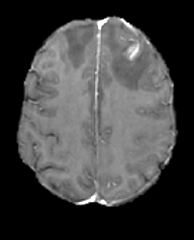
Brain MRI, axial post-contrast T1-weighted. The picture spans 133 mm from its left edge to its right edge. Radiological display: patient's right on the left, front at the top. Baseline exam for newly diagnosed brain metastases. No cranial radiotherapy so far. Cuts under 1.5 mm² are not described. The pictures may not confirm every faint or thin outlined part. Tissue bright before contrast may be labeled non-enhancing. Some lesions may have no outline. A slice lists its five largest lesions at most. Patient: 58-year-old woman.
An enhancing lesion, 14 × 10 mm, lies in the left frontal lobe.